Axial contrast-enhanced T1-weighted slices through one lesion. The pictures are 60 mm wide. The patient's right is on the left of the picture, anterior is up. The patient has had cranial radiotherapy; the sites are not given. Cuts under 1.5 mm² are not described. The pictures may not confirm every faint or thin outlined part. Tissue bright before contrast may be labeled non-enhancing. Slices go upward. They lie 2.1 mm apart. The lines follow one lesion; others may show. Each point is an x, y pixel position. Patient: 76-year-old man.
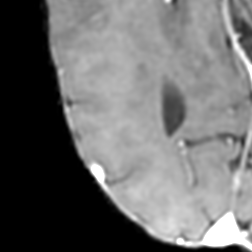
Slice 1: the lesion has no outline here.
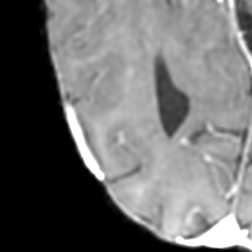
Slice 2: 2 mm, faint, (128, 73).
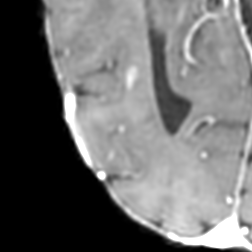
Slice 3: 7 × 4 mm, (132, 72).
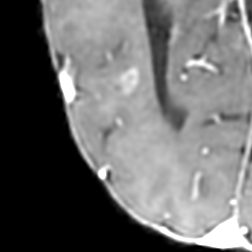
Slice 4: 8 × 6 mm, (128, 80).
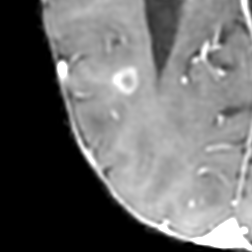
Slice 5: 7 × 7 mm, (125, 80).
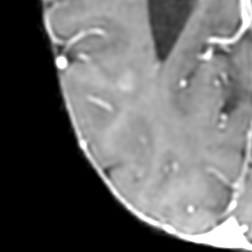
Slice 6: 5 mm, faint, (125, 81).
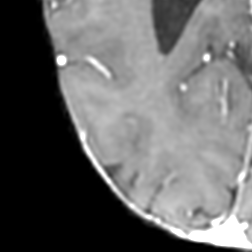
Slice 7: the lesion has no outline here.
Findings: The images show an enhancing nodule in the right temporo-occipital region. It measures 8 × 6 mm in the axial plane and 10 mm in total height, with a volume of 0.20 mL.